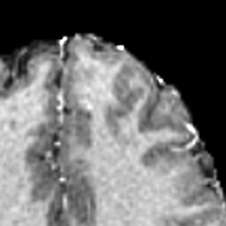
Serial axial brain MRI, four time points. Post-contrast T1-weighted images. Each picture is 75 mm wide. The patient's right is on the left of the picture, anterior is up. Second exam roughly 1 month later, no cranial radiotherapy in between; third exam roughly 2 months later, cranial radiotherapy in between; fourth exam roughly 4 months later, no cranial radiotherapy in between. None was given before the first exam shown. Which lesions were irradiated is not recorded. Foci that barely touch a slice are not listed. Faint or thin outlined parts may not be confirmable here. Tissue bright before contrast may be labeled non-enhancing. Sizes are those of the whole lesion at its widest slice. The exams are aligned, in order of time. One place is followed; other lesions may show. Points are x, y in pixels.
First exam: 3 mm, 0.01 mL, (90, 105).
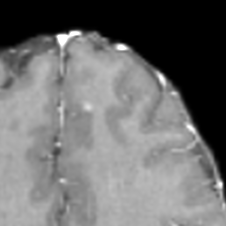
Second exam: 4 mm, 0.02 mL, faint, (87, 106).
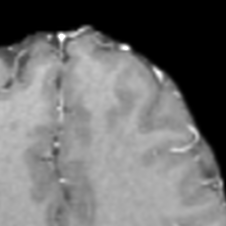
Third exam: no lesion outlined at this place.
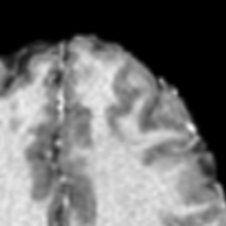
Fourth exam: no lesion outlined at this place.
A lesion in the left frontal lobe is followed. On the second exam, it measures 4 mm against 3 mm before (volume 0.01 to 0.02 mL). On the third exam, it is no longer outlined (previously 4 mm). On the fourth exam, it still has no outline.